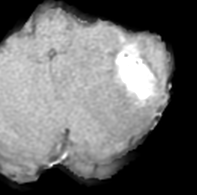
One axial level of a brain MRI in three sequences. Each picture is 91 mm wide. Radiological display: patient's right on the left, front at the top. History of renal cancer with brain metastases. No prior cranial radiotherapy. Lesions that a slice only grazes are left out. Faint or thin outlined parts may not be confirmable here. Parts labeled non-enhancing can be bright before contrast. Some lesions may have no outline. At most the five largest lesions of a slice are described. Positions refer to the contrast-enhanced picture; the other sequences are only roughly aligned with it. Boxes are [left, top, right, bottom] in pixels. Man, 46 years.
Unenhanced T1-weighted image.
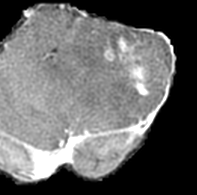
Post-contrast T1-weighted image.
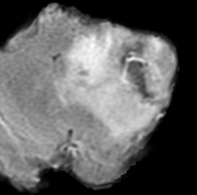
T2 FLAIR image.
{"cavity": "in the left cerebellar hemisphere, 36 × 19 mm, edema 53 × 42 mm; box [114, 34, 157, 108]", "lesion 1": "enhancement along the surgical cavity in the left cerebellar hemisphere, 11 × 6 mm in two parts, within the edema around the cavity; parts at box [104, 49, 115, 61] and box [116, 40, 119, 45]"}